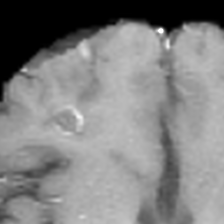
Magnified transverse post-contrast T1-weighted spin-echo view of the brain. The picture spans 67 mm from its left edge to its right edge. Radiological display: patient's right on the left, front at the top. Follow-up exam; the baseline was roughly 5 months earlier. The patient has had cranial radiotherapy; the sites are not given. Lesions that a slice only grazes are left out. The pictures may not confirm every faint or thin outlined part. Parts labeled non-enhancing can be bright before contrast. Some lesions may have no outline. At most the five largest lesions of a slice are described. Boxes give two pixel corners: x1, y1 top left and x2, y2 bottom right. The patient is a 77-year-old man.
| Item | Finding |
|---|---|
| Lesion 1 | lesion in the right frontal lobe, 11 × 10 mm; box x1=50 y1=102 x2=83 y2=135 |